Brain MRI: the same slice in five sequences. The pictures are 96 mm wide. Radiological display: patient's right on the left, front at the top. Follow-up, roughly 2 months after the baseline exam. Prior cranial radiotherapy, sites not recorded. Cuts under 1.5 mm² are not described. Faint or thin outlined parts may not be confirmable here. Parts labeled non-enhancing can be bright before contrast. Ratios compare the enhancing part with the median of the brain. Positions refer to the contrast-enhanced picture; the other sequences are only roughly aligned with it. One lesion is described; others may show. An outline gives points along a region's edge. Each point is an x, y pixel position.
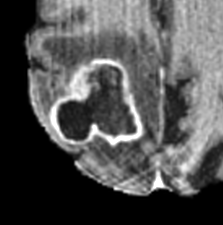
T1-weighted post-gadolinium image.
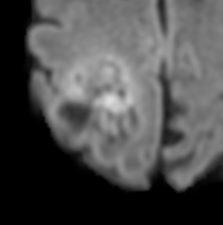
Diffusion-weighted image.
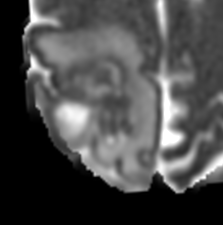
ADC map.
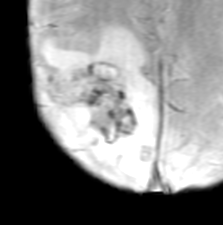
Susceptibility-weighted image.
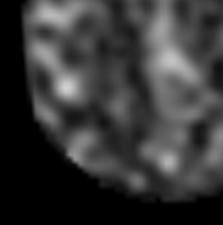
Arterial spin labeling perfusion image.
Findings: In the right frontoparietal region there is a centrally non-enhancing metastasis, 43 × 40 mm. A rim of enhancement surrounds a non-enhancing core. Position: outline 92,60 118,60 127,69 143,121 138,141 113,147 96,138 86,146 70,146 55,134 52,104 66,91 72,73. The ADC of the enhancing part is about 1.3 times that of brain. There is no marked susceptibility signal loss in it. The ASL signal of the enhancing part is about 0.7 times that of brain.